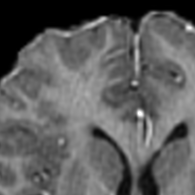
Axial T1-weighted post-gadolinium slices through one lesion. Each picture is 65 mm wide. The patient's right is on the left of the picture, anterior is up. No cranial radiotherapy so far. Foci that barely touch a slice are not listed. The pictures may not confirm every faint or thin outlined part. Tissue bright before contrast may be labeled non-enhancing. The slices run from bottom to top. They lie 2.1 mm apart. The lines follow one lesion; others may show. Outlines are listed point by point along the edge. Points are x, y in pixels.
Slice 1: the lesion has no outline here.
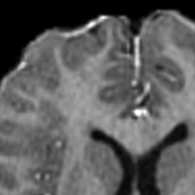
Slice 2: 8 × 2 mm, outline (103, 14) (106, 15) (106, 20) (101, 21) (91, 29) (85, 28) (91, 21).
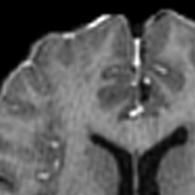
Slice 3: 9 × 2 mm, outline (103, 14) (108, 15) (106, 20) (91, 29) (85, 28) (87, 24) (90, 24).
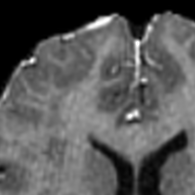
Slice 4: 12 mm long and up to 3 mm thick, outline (111, 14) (114, 14) (114, 18) (109, 23) (101, 25) (87, 33) (81, 32) (81, 27) (90, 24) (103, 16) (108, 16).
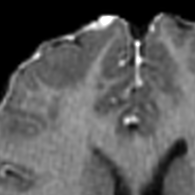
Slice 5: 15 mm long and up to 4 mm thick, outline (103, 14) (116, 14) (116, 18) (99, 31) (93, 29) (75, 36) (75, 31) (98, 20).
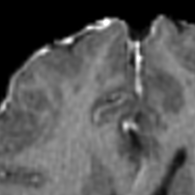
Slice 6: 11 mm long and up to 4 mm thick, outline (105, 18) (117, 19) (108, 25) (103, 31) (88, 31) (86, 29) (87, 25) (94, 24) (97, 20).
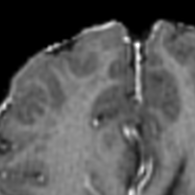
Slice 7: 13 mm long and up to 3 mm thick, outline (111, 20) (115, 20) (120, 25) (112, 25) (109, 28) (101, 31) (89, 31) (86, 34) (82, 33) (83, 29) (87, 29) (96, 24) (105, 24).
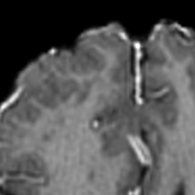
Slice 8: 12 mm long and up to 2 mm thick, faint, outline (112, 22) (115, 22) (116, 25) (107, 31) (101, 33) (93, 33) (91, 35) (82, 35) (83, 31) (89, 31) (101, 26) (105, 26).
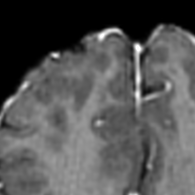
Slice 9: the lesion has no outline here.
- The images show a thin, surface-based enhancing metastasis over the right frontal region.
- It extends over 15 mm in the axial plane and 14 mm in height; volume 0.29 mL.